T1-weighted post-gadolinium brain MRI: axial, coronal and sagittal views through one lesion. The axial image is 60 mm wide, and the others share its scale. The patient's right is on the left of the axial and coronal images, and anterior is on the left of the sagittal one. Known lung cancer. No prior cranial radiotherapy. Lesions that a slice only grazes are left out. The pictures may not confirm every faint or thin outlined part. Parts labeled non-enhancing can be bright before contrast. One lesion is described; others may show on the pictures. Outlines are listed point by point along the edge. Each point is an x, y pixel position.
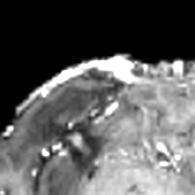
Axial: 8 × 4 mm, outline (74, 132) (82, 133) (84, 143) (91, 147) (90, 155) (83, 154) (82, 151) (77, 148) (74, 142) (70, 139).
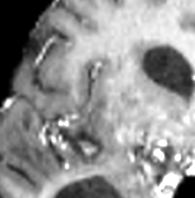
Coronal: 6 × 4 mm, faint, outline (83, 141) (89, 141) (94, 146) (97, 146) (98, 152) (91, 155) (83, 154).
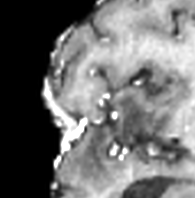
Sagittal: 5 × 4 mm, outline (148, 141) (155, 142) (156, 147) (160, 149) (159, 155) (148, 154).
The images show enhancement along the surgical cavity in the right cerebral hemisphere. It extends over 8 mm in the axial plane and 11 mm in height; volume 0.10 mL.